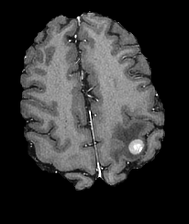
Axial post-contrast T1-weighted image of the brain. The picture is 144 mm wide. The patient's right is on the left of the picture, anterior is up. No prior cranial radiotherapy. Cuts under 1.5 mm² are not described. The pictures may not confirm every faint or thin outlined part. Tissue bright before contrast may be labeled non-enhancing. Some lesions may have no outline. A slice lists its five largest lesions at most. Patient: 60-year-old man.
Findings: A metastatic lesion, 14 × 12 mm, lies in the left frontoparietal region.
Impression: Enhancing lesion in the left frontoparietal region.